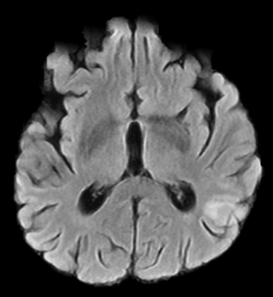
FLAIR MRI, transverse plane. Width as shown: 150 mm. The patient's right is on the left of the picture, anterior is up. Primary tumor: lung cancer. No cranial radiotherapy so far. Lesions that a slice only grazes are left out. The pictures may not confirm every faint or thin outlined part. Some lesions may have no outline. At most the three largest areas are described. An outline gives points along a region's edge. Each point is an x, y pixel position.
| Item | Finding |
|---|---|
| Edema 1 | 24 × 17 mm in the left temporoparietal region; outline (214, 196) (237, 197) (238, 204) (247, 209) (236, 226) (216, 225) (203, 214) (204, 205), with a gap at outline (223, 202) (227, 202) (232, 206) (233, 216) (229, 221) (215, 221) (216, 209) |